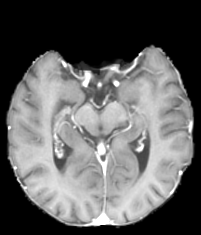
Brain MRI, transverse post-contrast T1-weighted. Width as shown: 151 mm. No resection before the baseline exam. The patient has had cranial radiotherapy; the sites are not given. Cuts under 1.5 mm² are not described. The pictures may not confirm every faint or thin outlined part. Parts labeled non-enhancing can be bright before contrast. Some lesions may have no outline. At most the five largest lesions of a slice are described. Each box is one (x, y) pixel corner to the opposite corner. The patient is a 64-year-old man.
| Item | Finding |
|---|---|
| Lesion 1 | enhancing metastasis in the right parieto-occipital region, 3 mm; box (49, 207) to (52, 210) |